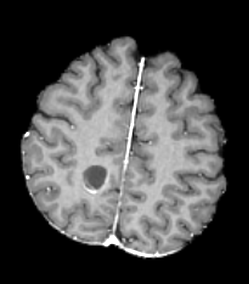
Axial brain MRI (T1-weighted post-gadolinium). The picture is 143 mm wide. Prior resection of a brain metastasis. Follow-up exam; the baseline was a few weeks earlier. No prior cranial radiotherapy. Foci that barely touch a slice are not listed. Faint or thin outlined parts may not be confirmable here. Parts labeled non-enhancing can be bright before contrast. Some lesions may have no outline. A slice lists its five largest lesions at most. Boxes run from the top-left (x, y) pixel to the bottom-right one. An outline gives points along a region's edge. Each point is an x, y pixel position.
Findings: A resection cavity of 16 × 14 mm lies in the right cerebral hemisphere. Position: box (84, 165) to (106, 190). In the right cerebral hemisphere there is enhancing tissue at the cavity margin, 17 mm long and up to 3 mm thick. Its enhancement is faint at this level. Location in the picture: outline 106,174 109,175 109,183 103,193 91,195 84,190 84,179 86,186 92,190 97,190 104,184.
Impression: Enhancing tissue at the cavity margin in the right cerebral hemisphere.